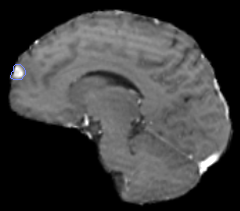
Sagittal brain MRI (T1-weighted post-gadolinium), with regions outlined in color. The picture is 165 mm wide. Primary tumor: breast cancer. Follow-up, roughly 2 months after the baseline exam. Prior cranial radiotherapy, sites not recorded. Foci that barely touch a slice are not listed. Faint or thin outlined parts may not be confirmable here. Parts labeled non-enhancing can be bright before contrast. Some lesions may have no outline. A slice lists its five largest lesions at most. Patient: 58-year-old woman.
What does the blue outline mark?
A metastatic lesion, 11 × 10 mm, lies in the right frontal lobe.